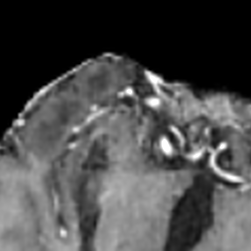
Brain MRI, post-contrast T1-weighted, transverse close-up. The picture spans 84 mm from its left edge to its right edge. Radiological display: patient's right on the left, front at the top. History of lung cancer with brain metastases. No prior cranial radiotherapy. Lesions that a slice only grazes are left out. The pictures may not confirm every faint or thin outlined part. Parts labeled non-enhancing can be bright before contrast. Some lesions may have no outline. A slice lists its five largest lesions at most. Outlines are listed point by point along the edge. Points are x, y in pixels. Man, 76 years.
- Postoperative cavity in the right cerebral hemisphere, 14 × 10 mm. Position: outline (95, 136) (101, 139) (104, 137) (106, 142) (111, 143) (108, 147) (111, 152) (105, 158) (110, 164) (100, 174) (84, 174) (82, 170) (84, 149) (94, 144).